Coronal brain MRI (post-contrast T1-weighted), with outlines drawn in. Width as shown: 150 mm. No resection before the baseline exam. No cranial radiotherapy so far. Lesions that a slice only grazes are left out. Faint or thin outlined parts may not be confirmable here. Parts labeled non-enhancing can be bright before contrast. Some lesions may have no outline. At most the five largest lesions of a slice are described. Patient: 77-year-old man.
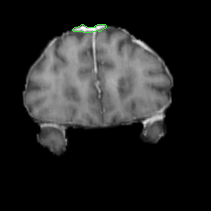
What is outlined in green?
Over the paramedian frontal region there is a thin, surface-based enhancing metastasis, 24 mm long and up to 4 mm thick.